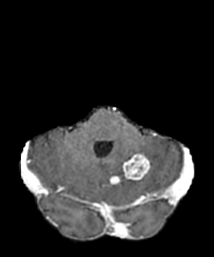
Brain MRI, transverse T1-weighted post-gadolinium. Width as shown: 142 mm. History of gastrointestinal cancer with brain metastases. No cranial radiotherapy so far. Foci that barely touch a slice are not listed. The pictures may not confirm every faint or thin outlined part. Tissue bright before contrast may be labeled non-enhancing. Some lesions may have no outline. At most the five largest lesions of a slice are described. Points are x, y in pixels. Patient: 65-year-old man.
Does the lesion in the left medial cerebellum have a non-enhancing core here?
No non-enhancing core is outlined in it.
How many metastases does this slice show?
Two: 9 × 7 mm in the left medial cerebellum and 20 × 16 mm in the left posterior fossa.